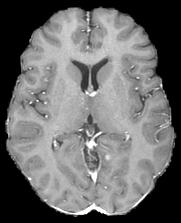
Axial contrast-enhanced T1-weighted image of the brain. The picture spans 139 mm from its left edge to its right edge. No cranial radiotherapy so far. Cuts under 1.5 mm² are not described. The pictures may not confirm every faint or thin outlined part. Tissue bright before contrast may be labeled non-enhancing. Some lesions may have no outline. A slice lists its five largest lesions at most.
- Near the tentorium on the left there is an enhancing lesion, 6 × 4 mm.